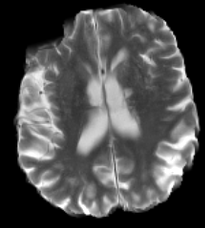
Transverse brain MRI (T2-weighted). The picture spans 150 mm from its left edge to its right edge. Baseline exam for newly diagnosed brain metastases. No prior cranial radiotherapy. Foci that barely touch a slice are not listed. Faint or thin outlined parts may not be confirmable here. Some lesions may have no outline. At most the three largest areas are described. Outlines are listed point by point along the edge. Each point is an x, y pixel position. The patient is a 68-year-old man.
Findings: Bright signal of 19 × 9 mm, in keeping with edema, lies around a 6 × 5 mm lesion in the right parieto-occipital region. Extent of the bright signal: outline 90,182 96,186 96,195 93,199 88,199 87,200 87,202 91,205 91,208 87,208 84,205 84,201 86,199 86,197 84,196 84,191 86,190 86,186.
Impression: Perilesional edema.